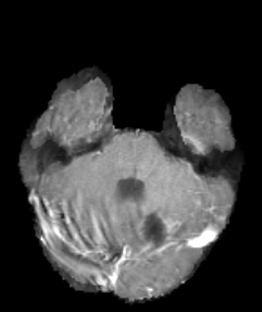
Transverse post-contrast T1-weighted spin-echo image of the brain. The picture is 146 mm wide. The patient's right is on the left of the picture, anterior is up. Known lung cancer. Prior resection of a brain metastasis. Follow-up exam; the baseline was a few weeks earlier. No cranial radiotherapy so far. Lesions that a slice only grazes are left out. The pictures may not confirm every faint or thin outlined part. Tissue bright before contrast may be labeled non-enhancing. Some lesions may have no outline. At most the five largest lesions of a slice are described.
{"cavity": "in the left cerebellar hemisphere, 21 × 15 mm"}